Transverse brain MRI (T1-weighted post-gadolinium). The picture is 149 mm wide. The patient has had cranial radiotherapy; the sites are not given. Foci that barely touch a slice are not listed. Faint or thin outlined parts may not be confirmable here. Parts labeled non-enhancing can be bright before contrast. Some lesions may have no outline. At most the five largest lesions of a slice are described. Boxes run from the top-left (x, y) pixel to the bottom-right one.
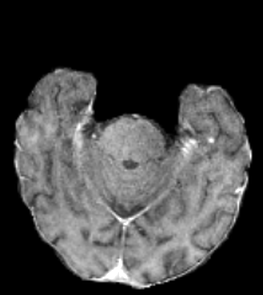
Findings: In the left temporal lobe there is an enhancing lesion, 5 × 5 mm. Position: box (207, 137) to (214, 144).
Impression: Enhancing nodule in the left temporal lobe.